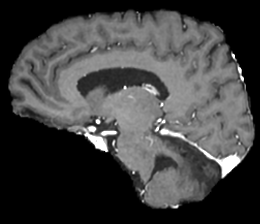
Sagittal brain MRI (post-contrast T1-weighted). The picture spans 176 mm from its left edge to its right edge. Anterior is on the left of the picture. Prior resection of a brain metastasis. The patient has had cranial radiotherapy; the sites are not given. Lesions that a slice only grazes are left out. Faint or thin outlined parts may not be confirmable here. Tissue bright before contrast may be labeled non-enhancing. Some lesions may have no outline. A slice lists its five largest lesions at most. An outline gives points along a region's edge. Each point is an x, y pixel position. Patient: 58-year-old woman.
Postoperative cavity in the right posterior fossa, 54 × 23 mm. Position: outline 161,133 181,137 192,145 197,146 211,157 219,160 222,164 222,176 221,183 216,188 216,191 204,194 199,189 192,175 190,165 181,159 176,147 173,147 168,143 166,144 161,139.